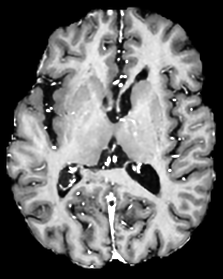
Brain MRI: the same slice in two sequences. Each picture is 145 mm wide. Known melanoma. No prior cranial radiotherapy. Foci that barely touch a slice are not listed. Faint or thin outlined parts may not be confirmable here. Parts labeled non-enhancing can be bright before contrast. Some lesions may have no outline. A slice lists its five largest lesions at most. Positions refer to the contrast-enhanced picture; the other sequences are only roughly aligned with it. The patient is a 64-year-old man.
T1-weighted post-gadolinium image.
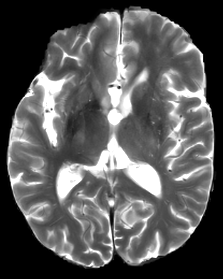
T2-weighted image.
- An enhancing metastasis at the surface of the right frontal lobe measures 6 × 5 mm.